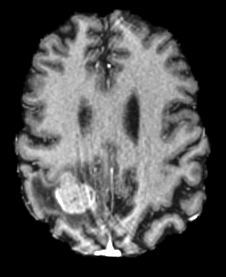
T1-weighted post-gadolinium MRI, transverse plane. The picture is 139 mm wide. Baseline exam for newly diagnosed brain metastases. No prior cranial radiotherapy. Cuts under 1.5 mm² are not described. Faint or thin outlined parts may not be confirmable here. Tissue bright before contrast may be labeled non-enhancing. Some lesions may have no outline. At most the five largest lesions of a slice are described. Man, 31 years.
There is a metastasis in the right frontoparietal region, measuring 31 × 23 mm. A small part of it does not enhance.